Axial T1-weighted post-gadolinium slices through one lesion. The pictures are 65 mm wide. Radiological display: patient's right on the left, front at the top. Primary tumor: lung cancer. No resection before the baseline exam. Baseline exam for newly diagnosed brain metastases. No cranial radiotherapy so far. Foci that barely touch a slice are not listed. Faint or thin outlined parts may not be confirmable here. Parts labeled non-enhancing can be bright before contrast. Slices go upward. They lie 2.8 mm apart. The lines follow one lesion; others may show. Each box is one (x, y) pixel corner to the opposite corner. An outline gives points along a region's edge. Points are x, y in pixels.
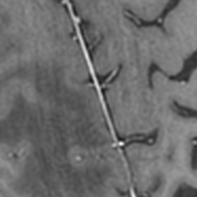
Slice 1: the lesion has no outline here.
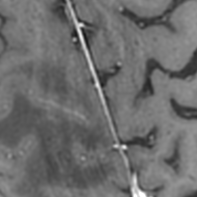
Slice 2: 4 mm, faint, box (47, 115) to (58, 122).
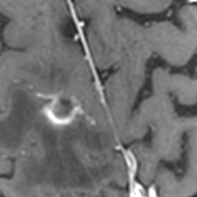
Slice 3: 13 × 12 mm, with a non-enhancing core, outline 59,90 74,94 83,110 72,123 62,127 49,123 44,115 44,105.
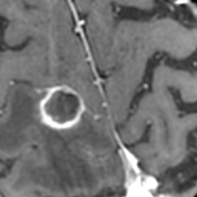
Slice 4: 17 × 15 mm, with a non-enhancing core, outline 50,86 71,86 86,101 84,119 75,128 52,130 42,124 37,102.
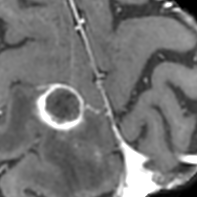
Slice 5: 19 × 16 mm, with a non-enhancing core, outline 51,82 65,82 75,86 84,95 86,123 81,128 54,130 36,120 31,113 37,96.
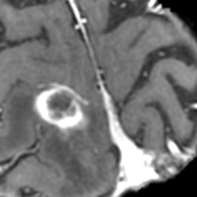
Slice 6: 20 × 16 mm, with a non-enhancing core, outline 52,84 71,86 80,93 90,119 85,127 63,134 36,114 33,99.
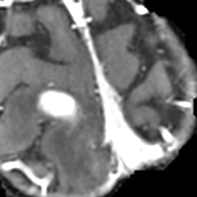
Slice 7: 18 × 11 mm, outline 40,90 66,90 80,103 85,118 75,124 49,118 35,108.
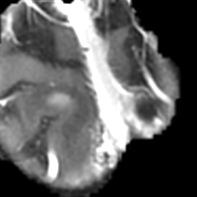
Slice 8: 8 × 5 mm, outline 57,91 70,94 69,106 46,104.
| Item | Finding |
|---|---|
| Lesion | enhancing metastasis in the right frontoparietal region |
| Size | 20 × 16 mm axial, 18 mm high, 2.5 mL |
| Non-enhancing core | 29% |